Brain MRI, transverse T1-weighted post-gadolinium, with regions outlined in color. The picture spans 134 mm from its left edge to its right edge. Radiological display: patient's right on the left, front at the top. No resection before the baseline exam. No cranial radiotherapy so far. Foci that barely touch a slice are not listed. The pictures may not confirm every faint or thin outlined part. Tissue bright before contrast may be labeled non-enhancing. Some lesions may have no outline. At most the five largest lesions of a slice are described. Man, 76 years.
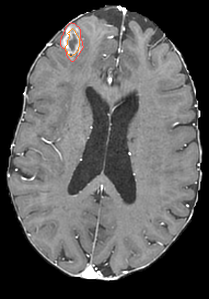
Red: tumor; orange: part labeled non-enhancing.
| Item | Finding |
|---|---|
| Lesion 1 | metastasis in the right frontal lobe, 24 × 14 mm, with a part labeled non-enhancing |